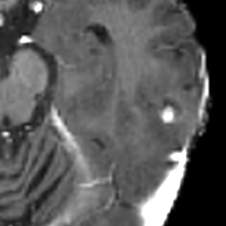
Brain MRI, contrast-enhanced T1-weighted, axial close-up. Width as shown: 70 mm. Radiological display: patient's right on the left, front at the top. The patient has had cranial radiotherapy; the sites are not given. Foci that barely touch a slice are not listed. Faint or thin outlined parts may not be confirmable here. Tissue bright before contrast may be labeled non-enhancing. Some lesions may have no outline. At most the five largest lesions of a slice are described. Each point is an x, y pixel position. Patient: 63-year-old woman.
- There is an enhancing nodule in the left temporal lobe, measuring 6 × 6 mm. Position: (169, 115).